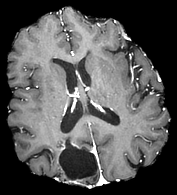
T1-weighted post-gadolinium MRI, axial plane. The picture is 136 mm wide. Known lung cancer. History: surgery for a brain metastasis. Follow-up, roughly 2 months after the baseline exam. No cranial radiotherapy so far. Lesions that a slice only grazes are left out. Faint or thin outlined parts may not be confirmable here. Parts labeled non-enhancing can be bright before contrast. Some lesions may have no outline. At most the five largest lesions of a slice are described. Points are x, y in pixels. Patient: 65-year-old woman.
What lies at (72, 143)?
Enhancement along the surgical cavity, 14 × 6 mm in two parts, lies in the right parieto-occipital region.